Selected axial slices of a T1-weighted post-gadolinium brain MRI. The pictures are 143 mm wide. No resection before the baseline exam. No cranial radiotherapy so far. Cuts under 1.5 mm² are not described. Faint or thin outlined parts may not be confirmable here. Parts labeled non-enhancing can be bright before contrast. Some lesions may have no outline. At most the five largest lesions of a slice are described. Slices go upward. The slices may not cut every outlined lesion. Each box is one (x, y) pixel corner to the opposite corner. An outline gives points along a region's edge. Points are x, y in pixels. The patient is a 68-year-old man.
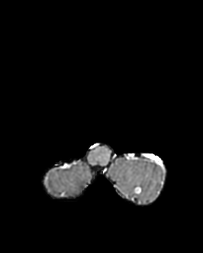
Slice 1: Enhancing nodule in the left cerebellar hemisphere, 7 × 6 mm.
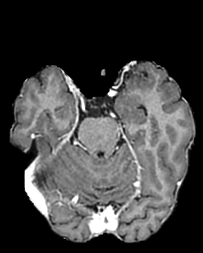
Slice 2: No metastasis is outlined at this level.
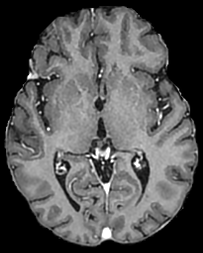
Slice 3: No lesion marked on this slice.
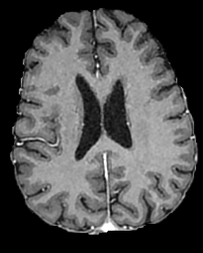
Slice 4: No lesion marked on this slice.
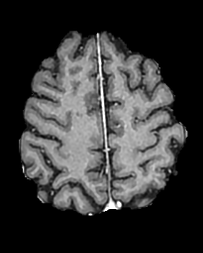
Slice 5: No metastasis recorded here.
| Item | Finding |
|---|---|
| Metastasis | single, 7 × 6 mm in the left cerebellar hemisphere, 0.14 mL |